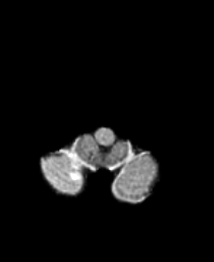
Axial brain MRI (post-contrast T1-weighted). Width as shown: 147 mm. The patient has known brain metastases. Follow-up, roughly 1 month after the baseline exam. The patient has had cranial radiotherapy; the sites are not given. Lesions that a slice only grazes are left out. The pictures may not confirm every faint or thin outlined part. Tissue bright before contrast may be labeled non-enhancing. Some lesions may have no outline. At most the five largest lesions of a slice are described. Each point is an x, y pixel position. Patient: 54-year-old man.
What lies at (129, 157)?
There is a sheet-like enhancing lesion over the left cerebellar hemisphere, measuring 42 mm from end to end in two parts.
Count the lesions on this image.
Two: 30 mm from end to end in two parts over the right cerebellar hemisphere and 42 mm from end to end in two parts over the left cerebellar hemisphere.